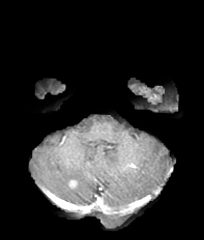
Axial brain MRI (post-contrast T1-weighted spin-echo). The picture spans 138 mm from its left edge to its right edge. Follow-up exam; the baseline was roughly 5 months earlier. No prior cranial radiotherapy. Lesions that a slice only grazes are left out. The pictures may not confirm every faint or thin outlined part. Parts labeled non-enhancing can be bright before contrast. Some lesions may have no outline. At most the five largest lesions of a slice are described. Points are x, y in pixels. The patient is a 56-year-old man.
{"lesion 1": "enhancing nodule in the right cerebellar hemisphere, 8 × 7 mm; (73, 181)"}